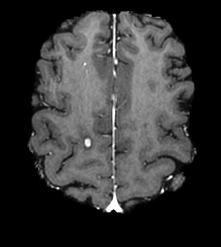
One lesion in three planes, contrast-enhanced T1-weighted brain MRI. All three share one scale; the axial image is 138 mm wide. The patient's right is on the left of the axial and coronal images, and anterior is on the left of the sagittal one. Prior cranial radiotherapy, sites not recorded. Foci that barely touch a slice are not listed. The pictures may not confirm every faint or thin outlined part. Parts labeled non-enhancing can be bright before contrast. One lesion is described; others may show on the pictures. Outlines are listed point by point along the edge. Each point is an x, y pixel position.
Axial: 7 × 6 mm, outline 89,137 92,140 92,145 87,148 84,147 84,140.
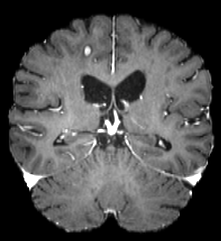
Coronal: 7 × 5 mm, outline 85,46 90,46 92,49 89,57 85,57 84,55.
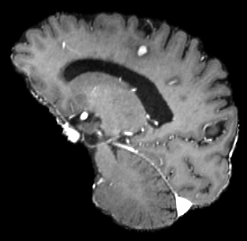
Sagittal: 9 × 6 mm, outline 142,44 147,46 148,51 147,54 138,57 137,51.
Findings: The images show an enhancing lesion in the right frontal lobe. It measures 7 × 6 mm in the axial plane and 8 mm in total height, with a volume of 0.12 mL.